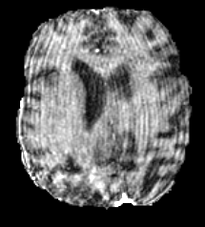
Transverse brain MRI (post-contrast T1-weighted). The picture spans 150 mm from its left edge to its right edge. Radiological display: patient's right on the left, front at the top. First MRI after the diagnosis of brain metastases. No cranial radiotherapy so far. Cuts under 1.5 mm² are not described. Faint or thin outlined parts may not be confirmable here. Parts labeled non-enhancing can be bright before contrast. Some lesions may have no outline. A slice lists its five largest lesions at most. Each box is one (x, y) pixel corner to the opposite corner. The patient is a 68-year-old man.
Findings: A metastasis, 7 × 5 mm, lies in the left frontal lobe. Location in the picture: box (156, 33) to (163, 42).
Impression: Enhancing lesion in the left frontal lobe.